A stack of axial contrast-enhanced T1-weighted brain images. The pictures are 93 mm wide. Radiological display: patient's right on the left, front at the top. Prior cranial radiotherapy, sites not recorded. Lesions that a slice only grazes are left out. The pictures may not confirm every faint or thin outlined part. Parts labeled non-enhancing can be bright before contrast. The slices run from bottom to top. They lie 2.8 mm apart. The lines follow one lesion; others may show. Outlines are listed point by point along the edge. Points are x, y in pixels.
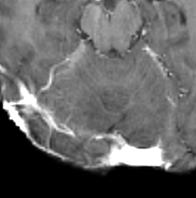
Slice 1: the lesion has no outline here.
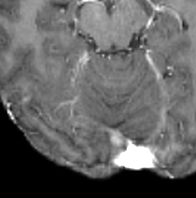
Slice 2: 6 × 5 mm, outline 113,133 122,139 120,145 109,142.
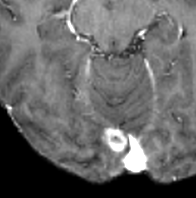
Slice 3: 14 × 12 mm, outline 105,128 123,129 125,137 128,139 128,147 123,153 110,151 101,142 101,133.
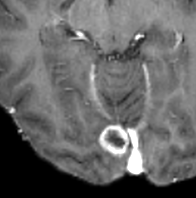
Slice 4: 16 × 14 mm, with a non-enhancing core, outline 106,125 120,125 128,133 130,145 127,153 112,155 100,147 98,139.
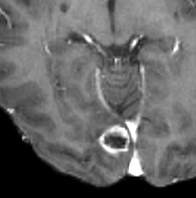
Slice 5: 16 × 15 mm, with a non-enhancing core, outline 111,125 120,125 128,130 130,147 127,153 112,155 100,147 98,142 100,134.
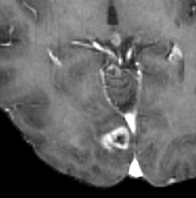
Slice 6: 15 × 12 mm, with a non-enhancing core, outline 119,125 125,125 128,128 130,145 127,149 116,149 110,152 101,146 101,135 117,128.
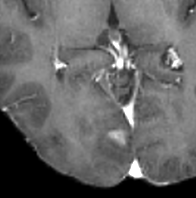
Slice 7: 9 × 7 mm, outline 114,129 123,129 125,133 125,144 119,144 109,137 109,133.
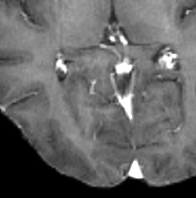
Slice 8: the lesion has no outline here.
- There is an enhancing lesion near the tentorium on the right.
- It measures 16 × 15 mm in the axial plane and 16 mm in total height, with a volume of 1.7 mL.
- About 24% of the lesion does not enhance.